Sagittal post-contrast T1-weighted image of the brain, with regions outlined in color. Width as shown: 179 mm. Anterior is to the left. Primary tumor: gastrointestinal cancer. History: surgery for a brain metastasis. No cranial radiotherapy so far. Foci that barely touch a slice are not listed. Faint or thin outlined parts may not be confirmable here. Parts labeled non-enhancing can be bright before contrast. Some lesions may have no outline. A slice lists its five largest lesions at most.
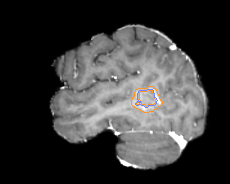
Orange: tumor; blue: surgical cavity.
{"cavity": "in the left temporal lobe, 17 × 16 mm", "lesion 1": "enhancement along the surgical cavity in the left temporal lobe, 24 mm long and up to 6 mm thick"}